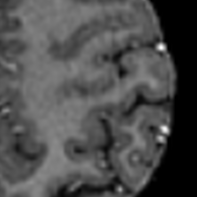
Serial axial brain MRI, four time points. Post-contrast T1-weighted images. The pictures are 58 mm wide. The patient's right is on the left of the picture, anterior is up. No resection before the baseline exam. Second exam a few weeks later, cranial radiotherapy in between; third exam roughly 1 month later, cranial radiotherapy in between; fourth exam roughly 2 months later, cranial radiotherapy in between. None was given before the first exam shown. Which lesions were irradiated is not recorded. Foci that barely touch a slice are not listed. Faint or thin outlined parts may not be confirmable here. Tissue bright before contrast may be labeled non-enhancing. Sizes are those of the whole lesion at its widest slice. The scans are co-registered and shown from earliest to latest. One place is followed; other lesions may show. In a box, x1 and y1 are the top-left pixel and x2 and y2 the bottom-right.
First exam: no lesion outlined at this place.
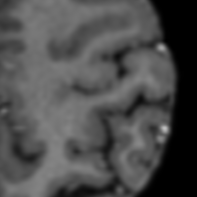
Second exam: no lesion outlined at this place.
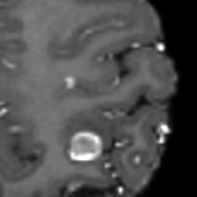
Third exam: 4 mm, 0.02 mL, box x1=65 y1=74 x2=74 y2=88.
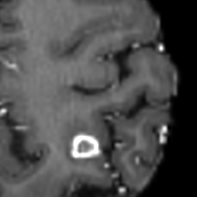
Fourth exam: 3 mm, 0.005 mL, faint, box x1=66 y1=78 x2=74 y2=86.
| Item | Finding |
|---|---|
| Lesion | lesion in the left frontoparietal region |
| Second exam | has no outline yet |
| Third exam | has newly appeared (4 mm) |
| Fourth exam | measures 3 mm, previously 4 mm (volume 0.02 to 0.005 mL) |